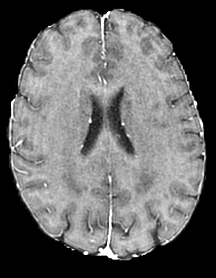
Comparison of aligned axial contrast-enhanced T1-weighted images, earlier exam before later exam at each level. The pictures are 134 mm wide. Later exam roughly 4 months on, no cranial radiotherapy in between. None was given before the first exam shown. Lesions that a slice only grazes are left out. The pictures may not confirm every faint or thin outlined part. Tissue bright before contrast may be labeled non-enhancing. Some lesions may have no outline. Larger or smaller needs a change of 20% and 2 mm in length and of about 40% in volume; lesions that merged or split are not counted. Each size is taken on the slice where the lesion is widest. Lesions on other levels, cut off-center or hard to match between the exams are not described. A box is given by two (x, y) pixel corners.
Level 1, earlier: lesion in the right parieto-occipital region, 4 mm, box (91, 240)-(96, 242).
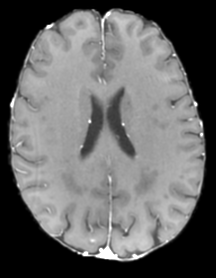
Level 1, later: the lesion in the right parieto-occipital region measures 4 mm against 4 mm before (volume 0.01 to 0.02 mL), box (91, 239)-(97, 242).
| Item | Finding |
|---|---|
| Outlined metastases | 1 earlier, 1 later |
| Their volume | 0.01 to 0.02 mL |